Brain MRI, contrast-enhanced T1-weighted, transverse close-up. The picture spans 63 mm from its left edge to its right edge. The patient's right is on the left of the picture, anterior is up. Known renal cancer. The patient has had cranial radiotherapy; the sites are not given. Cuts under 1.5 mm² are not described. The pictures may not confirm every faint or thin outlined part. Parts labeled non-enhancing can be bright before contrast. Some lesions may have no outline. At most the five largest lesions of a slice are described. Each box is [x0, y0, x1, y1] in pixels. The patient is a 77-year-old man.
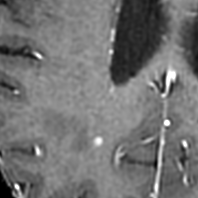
There is an enhancing lesion in the right parietal lobe, measuring 4 mm. Position: box [94, 136, 105, 147].